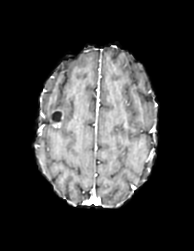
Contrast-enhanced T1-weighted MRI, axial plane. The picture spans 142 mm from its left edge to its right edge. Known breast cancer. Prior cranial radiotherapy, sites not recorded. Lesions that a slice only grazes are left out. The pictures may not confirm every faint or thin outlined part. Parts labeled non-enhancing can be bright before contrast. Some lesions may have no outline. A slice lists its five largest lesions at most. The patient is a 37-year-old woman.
In the right frontal lobe there is a ring-enhancing lesion, 16 × 11 mm. A rim of enhancement surrounds a non-enhancing core.